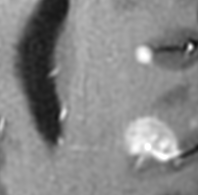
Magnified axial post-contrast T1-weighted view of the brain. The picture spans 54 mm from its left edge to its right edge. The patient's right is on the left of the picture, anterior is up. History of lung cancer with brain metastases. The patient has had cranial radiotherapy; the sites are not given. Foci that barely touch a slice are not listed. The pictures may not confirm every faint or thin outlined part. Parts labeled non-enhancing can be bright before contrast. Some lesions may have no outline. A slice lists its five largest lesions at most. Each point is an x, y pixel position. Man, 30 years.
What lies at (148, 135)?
A metastatic lesion, 16 × 13 mm, lies in the left frontoparietal region.